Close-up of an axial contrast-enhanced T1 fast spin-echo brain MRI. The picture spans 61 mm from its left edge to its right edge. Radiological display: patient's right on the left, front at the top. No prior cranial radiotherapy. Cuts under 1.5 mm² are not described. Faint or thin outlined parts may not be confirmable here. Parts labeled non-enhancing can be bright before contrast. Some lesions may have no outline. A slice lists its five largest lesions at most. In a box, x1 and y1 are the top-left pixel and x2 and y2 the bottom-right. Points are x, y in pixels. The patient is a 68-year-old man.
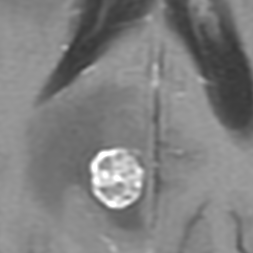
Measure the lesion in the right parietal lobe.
About 17 × 15 mm.
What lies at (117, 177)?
An enhancing metastasis, 17 × 15 mm, lies in the right parietal lobe. It is ring-enhancing.
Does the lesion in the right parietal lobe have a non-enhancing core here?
Yes, a non-enhancing core is outlined in it.